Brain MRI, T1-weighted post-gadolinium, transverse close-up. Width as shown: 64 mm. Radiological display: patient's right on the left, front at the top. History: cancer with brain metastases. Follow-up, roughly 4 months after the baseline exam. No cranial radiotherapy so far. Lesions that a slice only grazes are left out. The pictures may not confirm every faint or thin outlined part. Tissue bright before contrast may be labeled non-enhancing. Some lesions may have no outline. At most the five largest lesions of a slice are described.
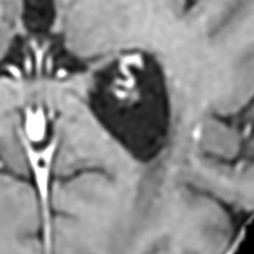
Findings: An enhancing lesion, 4 mm, lies in the left temporoparietal region.
Impression: Enhancing lesion in the left temporoparietal region.